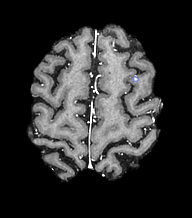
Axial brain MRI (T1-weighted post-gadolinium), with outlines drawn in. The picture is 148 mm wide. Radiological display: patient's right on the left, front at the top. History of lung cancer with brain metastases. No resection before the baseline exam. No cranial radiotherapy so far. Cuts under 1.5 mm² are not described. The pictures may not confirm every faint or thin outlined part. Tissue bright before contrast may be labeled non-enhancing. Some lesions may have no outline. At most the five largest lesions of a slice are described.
Blue: tumor.
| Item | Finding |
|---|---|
| Lesion 1 | enhancing metastasis in the left frontal lobe, 4 mm |